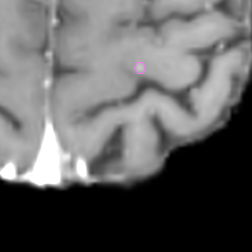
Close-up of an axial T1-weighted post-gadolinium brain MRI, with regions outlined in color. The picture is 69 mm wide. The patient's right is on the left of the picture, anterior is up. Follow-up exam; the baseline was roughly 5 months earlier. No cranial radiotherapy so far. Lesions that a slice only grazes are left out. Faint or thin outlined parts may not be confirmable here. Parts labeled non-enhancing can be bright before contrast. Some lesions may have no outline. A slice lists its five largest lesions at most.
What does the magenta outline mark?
In the left frontoparietal region there is a poorly enhancing lesion, 3 mm.